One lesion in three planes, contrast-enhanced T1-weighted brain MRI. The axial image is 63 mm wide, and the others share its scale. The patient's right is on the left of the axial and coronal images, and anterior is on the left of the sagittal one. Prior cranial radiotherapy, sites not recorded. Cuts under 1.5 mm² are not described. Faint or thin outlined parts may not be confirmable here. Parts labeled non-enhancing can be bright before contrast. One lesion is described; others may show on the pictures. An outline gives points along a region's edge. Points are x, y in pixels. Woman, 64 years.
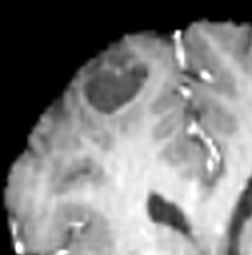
Axial: 20 × 15 mm, faint, outline (120, 50) (144, 58) (153, 82) (127, 114) (103, 120) (83, 110) (80, 87) (91, 67).
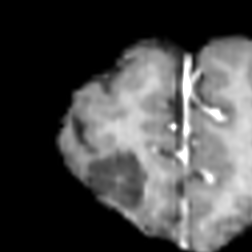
Coronal: 19 × 15 mm, faint, outline (113, 147) (143, 150) (153, 171) (153, 191) (138, 206) (120, 206) (82, 180) (89, 156).
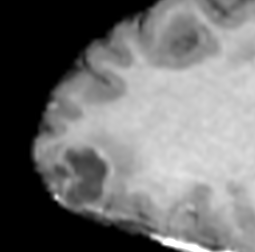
Sagittal: 18 × 16 mm, faint, outline (71, 147) (101, 147) (111, 154) (114, 183) (101, 201) (82, 206) (58, 202) (49, 169) (58, 154).
The images show a largely non-enhancing lesion in the right frontal lobe. It measures 20 × 15 mm in the axial plane and 15 mm in total height, with a volume of 2.2 mL. The non-enhancing core makes up 65% of its volume.